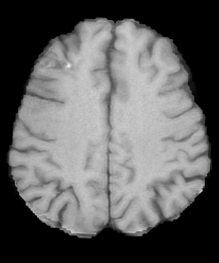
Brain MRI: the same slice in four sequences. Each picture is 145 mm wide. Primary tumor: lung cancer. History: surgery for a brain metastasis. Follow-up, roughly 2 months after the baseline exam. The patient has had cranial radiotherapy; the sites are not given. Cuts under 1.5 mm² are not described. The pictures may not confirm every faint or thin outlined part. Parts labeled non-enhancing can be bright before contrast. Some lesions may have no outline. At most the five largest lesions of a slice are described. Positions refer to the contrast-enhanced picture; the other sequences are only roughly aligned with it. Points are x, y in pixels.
Pre-contrast T1-weighted image.
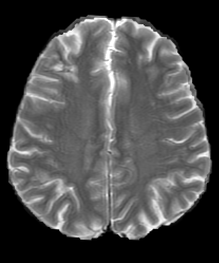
T2-weighted image.
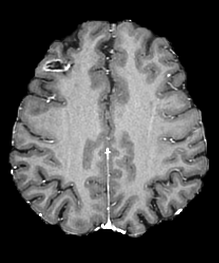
Contrast-enhanced T1-weighted image.
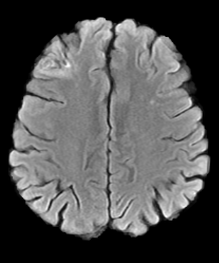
FLAIR image.
Findings: There is a surgical cavity in the right frontal lobe, 12 × 6 mm on this slice. Position: (55, 64). Enhancing tissue at the cavity margin in the right frontal lobe measures 19 mm long and up to 4 mm thick. Edema of 20 × 8 mm is outlined next to it on this slice. Location in the picture: (45, 66). In the left frontoparietal region there is a poorly enhancing lesion, 3 mm. In the picture: (193, 128).
Impression: Lesion in the left frontoparietal region.